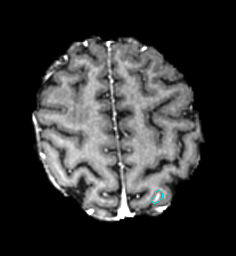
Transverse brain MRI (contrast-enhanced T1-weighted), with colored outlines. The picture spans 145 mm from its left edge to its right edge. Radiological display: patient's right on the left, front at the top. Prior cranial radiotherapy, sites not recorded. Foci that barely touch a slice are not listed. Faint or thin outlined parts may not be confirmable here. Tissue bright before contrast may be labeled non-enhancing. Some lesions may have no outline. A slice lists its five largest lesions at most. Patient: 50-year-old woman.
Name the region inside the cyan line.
An enhancing lesion, 8 × 5 mm, lies in the left parietal lobe.